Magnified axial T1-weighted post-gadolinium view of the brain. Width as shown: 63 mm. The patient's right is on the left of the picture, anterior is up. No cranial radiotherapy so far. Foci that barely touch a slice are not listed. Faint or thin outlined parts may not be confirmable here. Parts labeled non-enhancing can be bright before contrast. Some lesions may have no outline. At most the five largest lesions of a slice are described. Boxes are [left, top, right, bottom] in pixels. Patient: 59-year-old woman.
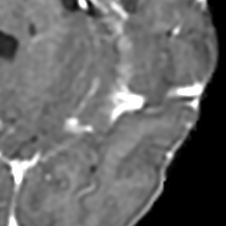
Findings: There is an enhancing lesion near the tentorium on the left, measuring 5 mm. In the picture: box [62, 118, 78, 133].
Impression: Enhancing nodule near the tentorium on the left.